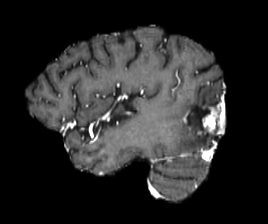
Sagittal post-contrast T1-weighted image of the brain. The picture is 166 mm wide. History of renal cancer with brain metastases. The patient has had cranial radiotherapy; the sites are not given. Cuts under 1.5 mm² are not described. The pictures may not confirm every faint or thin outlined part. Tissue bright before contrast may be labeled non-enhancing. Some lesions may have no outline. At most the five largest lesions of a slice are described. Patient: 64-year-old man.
Findings: A resection cavity of 19 × 15 mm lies in the right cerebral hemisphere. Enhancement along the surgical cavity in the right cerebral hemisphere measures 25 × 18 mm in two parts.
Impression: Enhancing tissue at the cavity margin in the right cerebral hemisphere.